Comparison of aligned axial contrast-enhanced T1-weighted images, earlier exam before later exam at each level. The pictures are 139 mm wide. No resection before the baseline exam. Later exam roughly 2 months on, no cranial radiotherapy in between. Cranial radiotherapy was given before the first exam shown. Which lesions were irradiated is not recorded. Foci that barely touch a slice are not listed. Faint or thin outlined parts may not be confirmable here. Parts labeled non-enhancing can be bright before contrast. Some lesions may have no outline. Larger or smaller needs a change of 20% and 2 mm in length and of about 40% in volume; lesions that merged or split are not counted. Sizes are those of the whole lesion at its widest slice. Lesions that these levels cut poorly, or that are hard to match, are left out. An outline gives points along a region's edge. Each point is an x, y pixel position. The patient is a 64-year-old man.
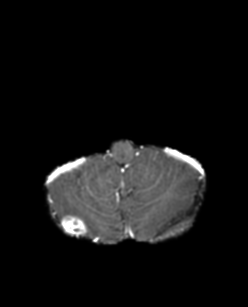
Level 1, earlier: lesion in the right cerebellar hemisphere, 18 mm, outline (66, 215) (78, 216) (84, 219) (88, 228) (87, 233) (78, 237) (65, 233) (61, 223).
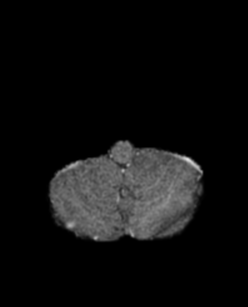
Level 1, later: the lesion in the right cerebellar hemisphere decreased from 18 to 5 mm, outline (68, 221) (73, 221) (75, 223) (75, 226) (71, 229) (68, 229) (66, 226).
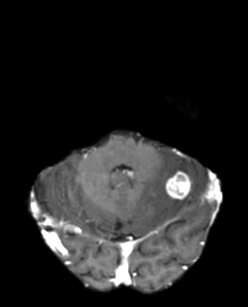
Level 2, earlier: lesion in the left posterior fossa, 17 mm, outline (178, 170) (188, 173) (191, 178) (191, 192) (185, 199) (179, 200) (172, 198) (166, 192) (167, 180).
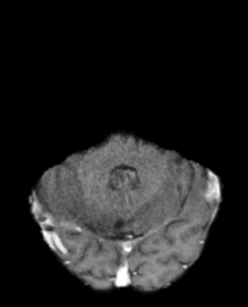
Level 2, later: the lesion in the left posterior fossa is no longer outlined (previously 17 mm).
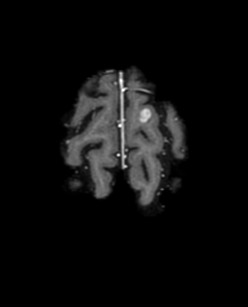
Level 3, earlier: lesion in the left frontal lobe, 10 mm, outline (147, 107) (153, 114) (147, 124) (142, 124) (139, 121) (140, 111).
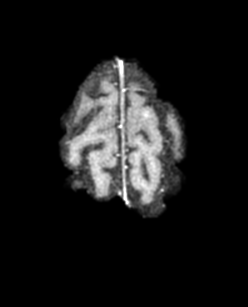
Level 3, later: the lesion in the left frontal lobe decreased from 10 to 5 mm (volume 0.24 to 0.03 mL), outline (143, 111) (148, 111) (149, 113) (148, 114) (148, 119) (147, 120) (145, 120) (145, 118) (142, 115).
Outlined metastases on the whole exam: three earlier, two now. Their volume is 0.09 mL, previously 3.8 mL. Among the lesions described: two smaller and one no longer outlined.